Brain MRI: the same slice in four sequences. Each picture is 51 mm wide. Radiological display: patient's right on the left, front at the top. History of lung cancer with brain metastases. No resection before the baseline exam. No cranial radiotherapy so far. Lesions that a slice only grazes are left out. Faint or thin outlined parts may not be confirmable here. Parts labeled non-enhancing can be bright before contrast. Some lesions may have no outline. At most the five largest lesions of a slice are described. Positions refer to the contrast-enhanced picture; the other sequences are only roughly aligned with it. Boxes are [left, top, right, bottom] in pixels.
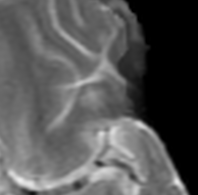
T2-weighted image.
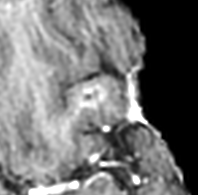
T1-weighted post-gadolinium image.
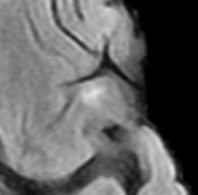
FLAIR image.
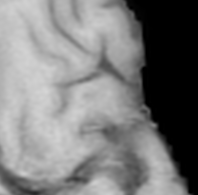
Pre-contrast T1-weighted image.
{"lesion 1": "metastasis in the left frontal lobe, 10 × 8 mm; box [77, 83, 113, 110]"}